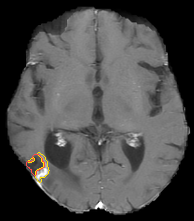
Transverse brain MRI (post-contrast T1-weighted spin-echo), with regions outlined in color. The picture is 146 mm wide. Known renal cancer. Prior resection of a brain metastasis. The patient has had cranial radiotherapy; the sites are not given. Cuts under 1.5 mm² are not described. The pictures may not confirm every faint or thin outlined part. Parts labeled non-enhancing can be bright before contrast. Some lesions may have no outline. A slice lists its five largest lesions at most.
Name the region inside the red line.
There is a surgical cavity in the right cerebral hemisphere, 15 × 13 mm on this slice.
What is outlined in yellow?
Enhancement along the surgical cavity, 22 × 15 mm in two parts, lies in the right cerebral hemisphere.